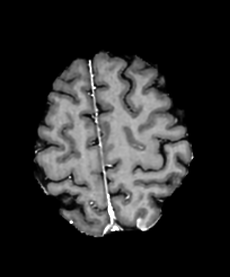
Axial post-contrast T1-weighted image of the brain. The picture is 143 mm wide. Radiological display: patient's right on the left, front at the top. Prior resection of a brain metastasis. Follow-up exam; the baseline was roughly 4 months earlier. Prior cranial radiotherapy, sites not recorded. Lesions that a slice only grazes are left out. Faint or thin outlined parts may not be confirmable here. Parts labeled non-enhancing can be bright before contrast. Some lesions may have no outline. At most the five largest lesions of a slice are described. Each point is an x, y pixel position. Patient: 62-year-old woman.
- In the left parietal lobe there is an enhancing metastasis, 6 × 4 mm. Position: (139, 220).